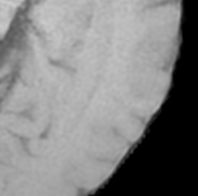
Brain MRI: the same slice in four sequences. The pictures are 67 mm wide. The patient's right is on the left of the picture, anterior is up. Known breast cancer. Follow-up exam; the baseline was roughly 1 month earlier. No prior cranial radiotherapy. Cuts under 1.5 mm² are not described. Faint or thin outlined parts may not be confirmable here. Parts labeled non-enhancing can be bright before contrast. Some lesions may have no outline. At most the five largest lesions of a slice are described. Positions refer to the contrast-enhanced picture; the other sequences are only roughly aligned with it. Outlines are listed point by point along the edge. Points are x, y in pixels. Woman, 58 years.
Unenhanced T1-weighted image.
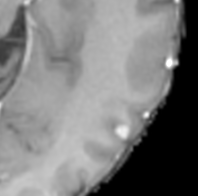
T1-weighted post-gadolinium image.
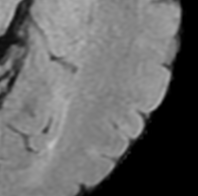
FLAIR image.
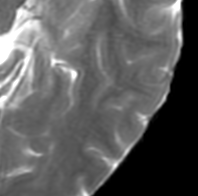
T2-weighted image.
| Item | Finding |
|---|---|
| Lesion 1 | enhancing nodule in the left occipital lobe, 6 × 6 mm, no edema outlined; outline 117,124 130,126 128,140 114,137 |